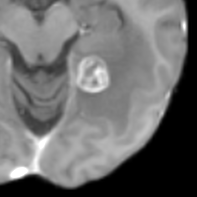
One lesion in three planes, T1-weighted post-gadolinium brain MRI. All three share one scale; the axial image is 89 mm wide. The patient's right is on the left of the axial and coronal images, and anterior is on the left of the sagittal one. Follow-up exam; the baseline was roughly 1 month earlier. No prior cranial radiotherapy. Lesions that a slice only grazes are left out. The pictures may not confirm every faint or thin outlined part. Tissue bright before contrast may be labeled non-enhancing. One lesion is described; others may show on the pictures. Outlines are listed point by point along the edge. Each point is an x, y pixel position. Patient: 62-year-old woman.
Axial: 18 × 17 mm, outline (89, 55) (102, 57) (107, 63) (111, 86) (106, 91) (91, 94) (77, 87) (77, 64).
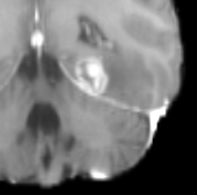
Coronal: 20 × 17 mm, outline (84, 55) (101, 55) (104, 68) (111, 74) (108, 91) (99, 97) (89, 96) (75, 84) (75, 63).
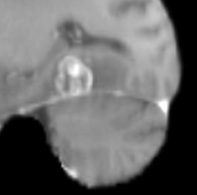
Sagittal: 21 × 19 mm, outline (63, 54) (74, 54) (91, 67) (93, 90) (85, 96) (69, 96) (57, 91) (57, 65).
{"lesion": "metastasis near the tentorium on the left", "size": "18 × 17 mm axial, 20 mm high, 2.8 mL", "non-enhancing core": "28%"}